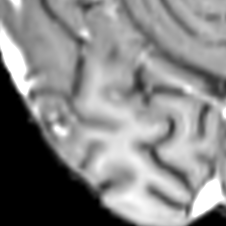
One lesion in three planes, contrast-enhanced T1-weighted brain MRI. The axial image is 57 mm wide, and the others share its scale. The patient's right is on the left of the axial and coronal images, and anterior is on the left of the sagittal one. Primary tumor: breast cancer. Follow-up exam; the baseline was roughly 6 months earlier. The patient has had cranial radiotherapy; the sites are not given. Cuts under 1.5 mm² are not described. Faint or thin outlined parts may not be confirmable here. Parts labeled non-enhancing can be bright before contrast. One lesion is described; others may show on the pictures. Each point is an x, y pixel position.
Axial: 8 × 4 mm, (59, 126).
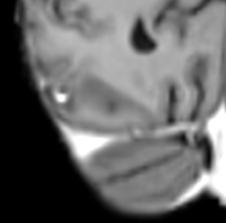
Coronal: 7 × 5 mm, (59, 95).
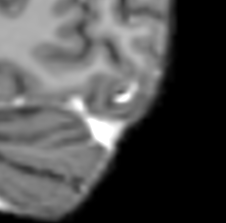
Sagittal: 8 × 6 mm, (123, 96).
There is a metastatic lesion near the tentorium on the right. Overall size: 8 × 4 mm axially, 8 mm craniocaudally; volume 0.09 mL. The part labeled non-enhancing makes up 47% of its volume.